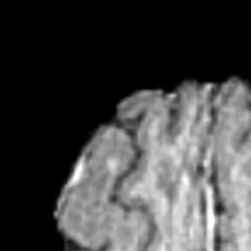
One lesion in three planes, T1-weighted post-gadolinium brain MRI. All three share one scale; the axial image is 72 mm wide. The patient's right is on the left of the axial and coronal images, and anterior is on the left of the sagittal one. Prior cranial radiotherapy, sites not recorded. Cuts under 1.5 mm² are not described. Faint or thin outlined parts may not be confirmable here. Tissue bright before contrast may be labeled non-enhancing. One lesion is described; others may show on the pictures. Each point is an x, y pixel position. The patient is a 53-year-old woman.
Axial: 5 mm, (111, 164).
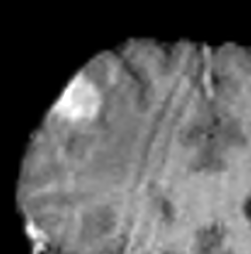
Coronal: 7 × 6 mm, (112, 71).
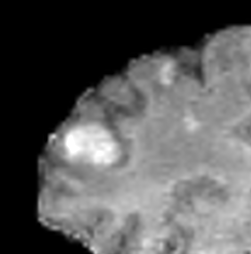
Sagittal: 7 × 6 mm, (165, 76).
Findings: There is an enhancing lesion in the right frontal lobe. Overall size: 5 mm axially, 6 mm craniocaudally; volume 0.07 mL.